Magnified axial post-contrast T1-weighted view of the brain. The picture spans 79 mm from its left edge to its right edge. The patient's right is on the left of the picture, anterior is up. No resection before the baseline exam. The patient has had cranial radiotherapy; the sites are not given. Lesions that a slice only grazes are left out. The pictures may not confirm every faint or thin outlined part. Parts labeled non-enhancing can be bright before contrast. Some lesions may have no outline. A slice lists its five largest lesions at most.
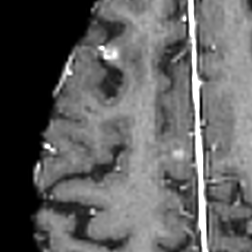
Findings: There is an enhancing metastasis in the right frontal lobe, measuring 6 × 6 mm. There is an enhancing metastasis in the paramedian frontal region, measuring 5 × 4 mm.
Impression: Multiple brain metastases.